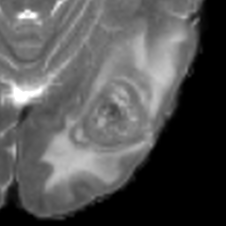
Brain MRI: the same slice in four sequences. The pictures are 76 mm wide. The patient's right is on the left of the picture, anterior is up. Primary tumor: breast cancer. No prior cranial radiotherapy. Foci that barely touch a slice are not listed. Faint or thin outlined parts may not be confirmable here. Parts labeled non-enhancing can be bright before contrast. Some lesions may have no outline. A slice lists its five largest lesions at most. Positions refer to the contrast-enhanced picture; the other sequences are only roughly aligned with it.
T2-weighted image.
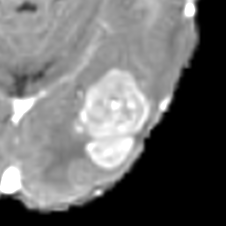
Post-contrast T1-weighted image.
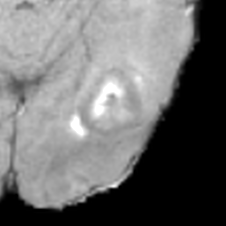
Unenhanced T1-weighted image.
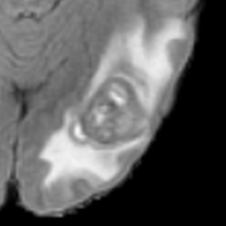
T2 FLAIR image.
An enhancing mass, 35 × 27 mm, lies near the tentorium on the left. It is partly non-enhancing. T2/FLAIR-bright signal around it, in keeping with edema, spans 37 × 30 mm.